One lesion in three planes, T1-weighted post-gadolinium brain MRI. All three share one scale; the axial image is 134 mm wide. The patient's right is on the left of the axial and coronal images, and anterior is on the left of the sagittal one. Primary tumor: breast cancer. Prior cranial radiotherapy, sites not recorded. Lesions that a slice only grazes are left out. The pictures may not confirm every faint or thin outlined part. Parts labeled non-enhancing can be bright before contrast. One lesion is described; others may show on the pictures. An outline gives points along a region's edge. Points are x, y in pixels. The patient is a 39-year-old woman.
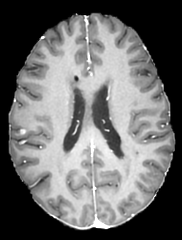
Axial: 6 × 5 mm, outline (21, 128) (26, 129) (27, 132) (25, 135) (20, 134).
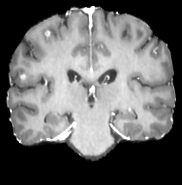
Coronal: 6 × 6 mm, outline (24, 73) (27, 74) (27, 79) (25, 81) (20, 79) (20, 74).
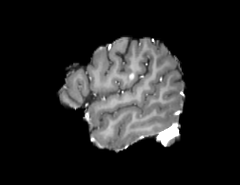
Sagittal: 6 × 5 mm, outline (130, 73) (135, 74) (135, 78) (132, 81) (128, 79).
There is an enhancing lesion in the right parietal lobe. It measures 6 × 5 mm in the axial plane and 6 mm in total height, with a volume of 0.08 mL.